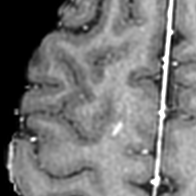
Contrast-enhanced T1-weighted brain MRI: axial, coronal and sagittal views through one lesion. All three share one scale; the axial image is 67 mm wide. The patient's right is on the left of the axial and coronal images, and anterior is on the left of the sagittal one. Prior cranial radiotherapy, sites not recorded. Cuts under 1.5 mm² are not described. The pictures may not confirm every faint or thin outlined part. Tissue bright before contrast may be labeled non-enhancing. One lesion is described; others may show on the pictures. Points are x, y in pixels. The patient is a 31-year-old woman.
Axial: 6 × 3 mm, (117, 128).
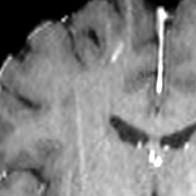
Coronal: 8 × 4 mm, (118, 49).
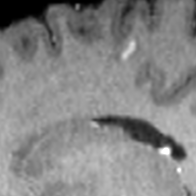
Sagittal: 8 × 4 mm, (129, 48).
There is a metastasis in the right frontal lobe. Overall size: 6 × 3 mm axially, 8 mm craniocaudally; volume 0.07 mL.